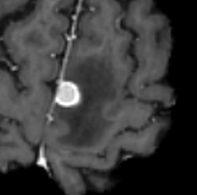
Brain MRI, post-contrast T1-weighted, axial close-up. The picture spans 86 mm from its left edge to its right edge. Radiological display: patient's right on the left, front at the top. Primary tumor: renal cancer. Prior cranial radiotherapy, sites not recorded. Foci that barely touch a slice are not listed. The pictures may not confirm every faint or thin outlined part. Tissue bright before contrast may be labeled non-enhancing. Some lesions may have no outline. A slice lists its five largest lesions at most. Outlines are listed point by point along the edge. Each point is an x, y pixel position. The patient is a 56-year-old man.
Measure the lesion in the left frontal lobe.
About 13 × 12 mm.
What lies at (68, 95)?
An enhancing metastasis, 13 × 12 mm, lies in the left frontal lobe.